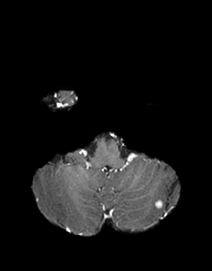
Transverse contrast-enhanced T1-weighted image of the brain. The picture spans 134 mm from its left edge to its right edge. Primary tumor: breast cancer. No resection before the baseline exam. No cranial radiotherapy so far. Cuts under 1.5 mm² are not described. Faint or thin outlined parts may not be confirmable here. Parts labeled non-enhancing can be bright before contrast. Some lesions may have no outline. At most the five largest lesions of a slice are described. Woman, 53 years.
There is a metastasis in the left cerebellar hemisphere, measuring 7 × 6 mm.